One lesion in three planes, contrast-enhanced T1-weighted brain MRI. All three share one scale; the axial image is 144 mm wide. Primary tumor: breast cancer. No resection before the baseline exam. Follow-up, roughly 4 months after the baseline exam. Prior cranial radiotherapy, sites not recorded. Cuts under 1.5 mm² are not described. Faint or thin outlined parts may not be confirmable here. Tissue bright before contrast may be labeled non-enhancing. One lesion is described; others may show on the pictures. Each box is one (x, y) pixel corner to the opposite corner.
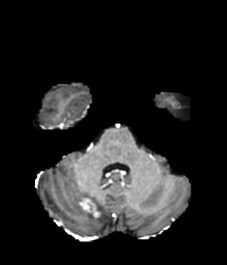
Axial: 17 × 10 mm, box (78, 198) to (102, 218).
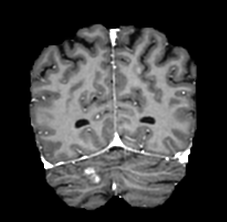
Coronal: 13 × 10 mm, box (83, 167) to (102, 184).
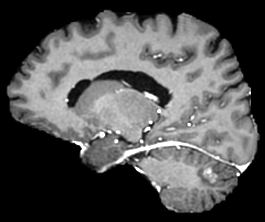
Sagittal: 12 × 8 mm, box (202, 167) to (217, 184).
Findings: There is an enhancing lesion in the right cerebellar hemisphere. It measures 17 × 10 mm in the axial plane and 11 mm in total height, with a volume of 0.64 mL.